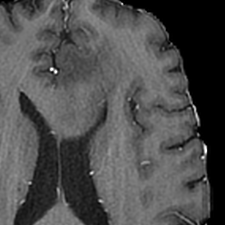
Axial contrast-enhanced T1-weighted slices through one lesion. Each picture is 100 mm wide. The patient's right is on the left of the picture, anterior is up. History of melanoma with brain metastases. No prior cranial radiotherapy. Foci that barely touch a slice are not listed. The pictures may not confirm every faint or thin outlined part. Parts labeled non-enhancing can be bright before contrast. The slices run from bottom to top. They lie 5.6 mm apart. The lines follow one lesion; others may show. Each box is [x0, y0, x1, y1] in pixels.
Slice 1: the lesion has no outline here.
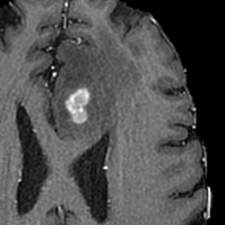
Slice 2: 17 × 12 mm, box [64, 87, 92, 125].
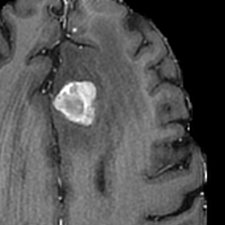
Slice 3: 22 × 21 mm, with a part labeled non-enhancing, box [53, 80, 98, 125].
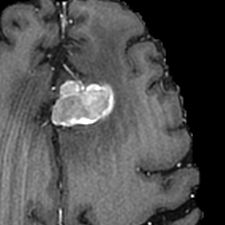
Slice 4: 30 × 24 mm, with a part labeled non-enhancing, box [52, 80, 114, 128].
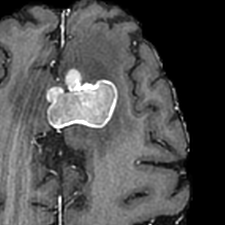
Slice 5: 34 × 30 mm, with a part labeled non-enhancing, box [45, 69, 119, 128].
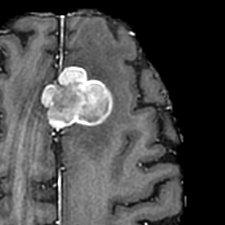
Slice 6: 33 × 30 mm, with a part labeled non-enhancing, box [41, 66, 114, 130].
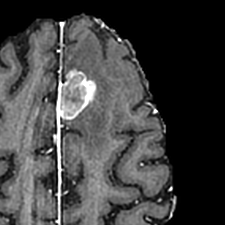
Slice 7: 23 × 18 mm, with a part labeled non-enhancing, box [55, 69, 98, 120].
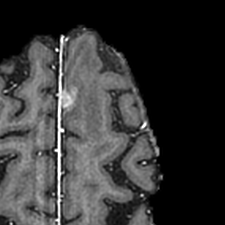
Slice 8: 7 × 5 mm, box [61, 92, 73, 107].
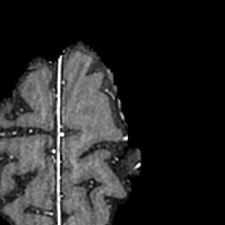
Slice 9: the lesion has no outline here.
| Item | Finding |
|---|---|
| Lesion | metastatic lesion in the left cerebral hemisphere |
| Size | 34 × 30 mm axial, 37 mm high, 14 mL |
| Part labeled non-enhancing | 50% |